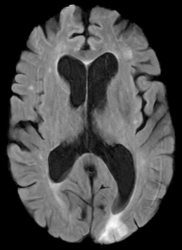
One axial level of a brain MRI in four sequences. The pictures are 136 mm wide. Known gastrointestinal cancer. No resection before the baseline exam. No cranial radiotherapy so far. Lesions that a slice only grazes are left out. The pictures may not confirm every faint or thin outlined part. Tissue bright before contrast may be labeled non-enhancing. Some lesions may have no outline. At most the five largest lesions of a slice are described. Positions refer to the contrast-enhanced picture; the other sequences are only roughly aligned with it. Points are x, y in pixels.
T2 FLAIR image.
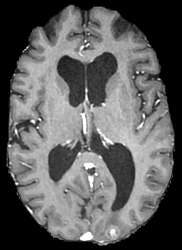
T1-weighted post-gadolinium image.
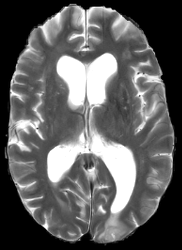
T2-weighted image.
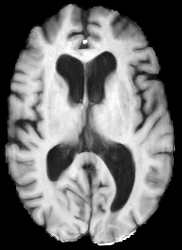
Pre-contrast T1-weighted image.
An enhancing lesion in the left occipital lobe measures 13 × 12 mm. Bright T2/FLAIR signal (edema) of 28 × 21 mm surrounds it. Position: (112, 232).